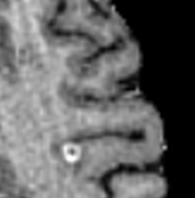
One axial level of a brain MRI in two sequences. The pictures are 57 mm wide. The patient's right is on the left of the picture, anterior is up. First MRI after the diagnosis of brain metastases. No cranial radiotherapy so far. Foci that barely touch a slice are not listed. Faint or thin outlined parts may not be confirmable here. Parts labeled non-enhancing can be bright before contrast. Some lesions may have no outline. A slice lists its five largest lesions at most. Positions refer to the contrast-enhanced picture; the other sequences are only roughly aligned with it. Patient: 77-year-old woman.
Contrast-enhanced T1-weighted image.
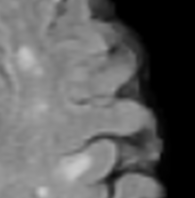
FLAIR image.
- In the left frontal lobe there is an enhancing metastasis, 7 × 6 mm. T2/FLAIR-bright signal around it, in keeping with edema, spans 11 × 7 mm.